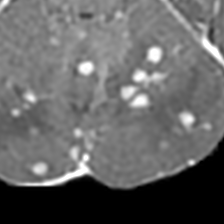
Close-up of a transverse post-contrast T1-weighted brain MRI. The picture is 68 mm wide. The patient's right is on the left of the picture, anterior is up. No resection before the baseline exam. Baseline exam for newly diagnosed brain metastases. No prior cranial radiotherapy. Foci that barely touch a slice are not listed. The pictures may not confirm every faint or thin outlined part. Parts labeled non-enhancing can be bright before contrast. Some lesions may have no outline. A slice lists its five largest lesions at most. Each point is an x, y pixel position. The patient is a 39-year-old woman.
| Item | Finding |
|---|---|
| Lesion 1 | enhancing lesion in the right cerebellar hemisphere, 10 × 5 mm in two parts; parts at (15, 112) and (30, 98) |
| Lesion 2 | enhancing nodule in the right cerebellar hemisphere, 5 × 5 mm; (39, 169) |
| Lesion 3 | enhancing lesion in the cerebellum near the midline, 6 × 4 mm; (87, 67) |
| Lesion 4 | enhancing mass in the left cerebellar hemisphere, 21 × 10 mm in two parts; parts at (132, 94) and (154, 54) |
| Lesion 5 | enhancing nodule in the left posterior fossa, 8 × 6 mm in two parts; parts at (176, 130) and (187, 119) |